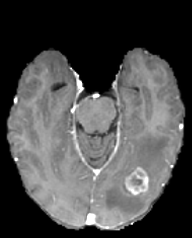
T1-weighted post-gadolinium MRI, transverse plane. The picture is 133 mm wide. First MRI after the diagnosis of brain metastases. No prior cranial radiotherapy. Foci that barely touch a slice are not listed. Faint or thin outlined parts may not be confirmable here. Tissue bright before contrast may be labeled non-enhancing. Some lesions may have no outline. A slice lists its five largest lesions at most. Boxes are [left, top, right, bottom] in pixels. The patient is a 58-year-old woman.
Findings: An enhancing metastasis, 21 × 18 mm, lies near the tentorium on the left. A rim of enhancement surrounds a non-enhancing core. Location in the picture: box [125, 166, 150, 195].
Impression: Enhancing lesion near the tentorium on the left.